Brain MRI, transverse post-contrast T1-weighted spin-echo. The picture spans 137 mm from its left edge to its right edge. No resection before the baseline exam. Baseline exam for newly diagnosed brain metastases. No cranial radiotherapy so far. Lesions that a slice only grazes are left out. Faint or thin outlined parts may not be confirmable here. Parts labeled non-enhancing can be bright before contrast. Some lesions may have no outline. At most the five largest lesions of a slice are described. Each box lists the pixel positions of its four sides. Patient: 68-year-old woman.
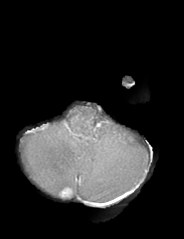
An enhancing nodule in the right cerebellar hemisphere measures 8 × 6 mm. In the picture: box left=60, top=187, right=70, bottom=194.